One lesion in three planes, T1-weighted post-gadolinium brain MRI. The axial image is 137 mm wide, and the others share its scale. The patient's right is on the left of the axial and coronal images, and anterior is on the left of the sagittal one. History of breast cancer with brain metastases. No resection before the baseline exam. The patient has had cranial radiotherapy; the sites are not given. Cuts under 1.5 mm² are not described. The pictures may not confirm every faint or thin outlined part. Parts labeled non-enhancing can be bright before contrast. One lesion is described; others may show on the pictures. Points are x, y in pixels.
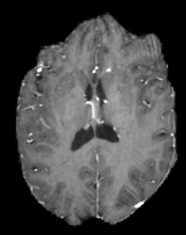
Axial: 6 × 4 mm, (108, 69).
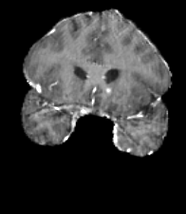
Coronal: 6 × 6 mm, (108, 90).
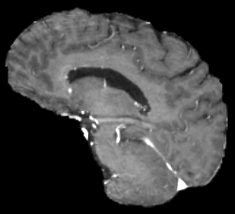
Sagittal: 5 × 4 mm, (69, 89).
Findings: There is an enhancing metastasis in the left cerebral hemisphere. It measures 6 × 4 mm in the axial plane and 6 mm in total height, with a volume of 0.06 mL.